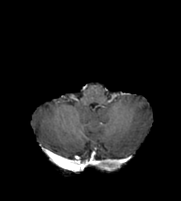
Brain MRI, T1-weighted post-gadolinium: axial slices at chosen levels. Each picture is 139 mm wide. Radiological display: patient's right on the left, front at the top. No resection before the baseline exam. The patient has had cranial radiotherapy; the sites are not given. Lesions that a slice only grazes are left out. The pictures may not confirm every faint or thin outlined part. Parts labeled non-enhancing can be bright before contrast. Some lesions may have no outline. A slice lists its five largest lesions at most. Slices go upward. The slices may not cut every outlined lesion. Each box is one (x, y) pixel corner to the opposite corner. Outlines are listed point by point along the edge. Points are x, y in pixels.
Slice 1: Sheet-like enhancing lesion over the left cerebral hemisphere, 15 mm long and up to 5 mm thick, outline 119,164 122,164 122,167 119,168 116,171 105,171 103,170 106,166 118,166.
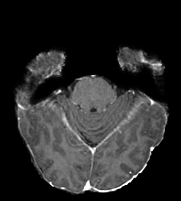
Slice 2: Plaque-like enhancing deposit over the right parieto-occipital region, 31 mm long and up to 2 mm thick, (34, 159); sheet-like enhancing lesion over the left cerebral hemisphere, 56 mm from end to end in two parts, parts at outline 134,174 138,174 138,176 137,176 127,185 125,185 120,189 114,190 113,191 109,191 108,192 99,192 98,190 99,189 111,189 115,187 118,187 120,186 121,184 124,183 131,178 and outline 152,145 155,145 155,148 151,153 151,156 146,164 146,167 139,174 138,171 142,168 142,166 144,165 148,158 148,150 149,149 148,148.
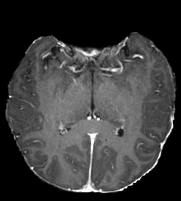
Slice 3: Thin, surface-based enhancing metastasis over the right parieto-occipital region, 39 mm long and up to 2 mm thick, (26, 160); thin, surface-based enhancing metastasis over the right frontotemporal region, 17 mm long and up to 2 mm thick, (39, 38); thin, surface-based enhancing metastasis over the paramedian frontal region, 19 × 7 mm, outline 76,48 82,49 88,53 90,53 94,49 97,49 100,53 96,56 84,56 83,54 78,52; thin, surface-based enhancing metastasis over the left cerebral hemisphere, 76 mm long and up to 3 mm thick, (164, 141).
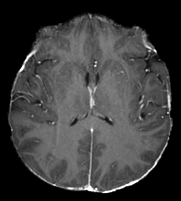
Slice 4: Sheet-like enhancing lesion over the right frontotemporal region, 42 mm from end to end in four parts, largest parts at outline 14,82 16,82 16,85 13,88 and outline 24,65 24,71 23,72 22,72 17,76 19,73 19,71 21,69 21,68 and outline 34,45 37,45 38,50 33,54 25,65 24,62; sheet-like enhancing lesion over the right parieto-occipital region, 33 mm long and up to 2 mm thick, (30, 168); thin, surface-based enhancing metastasis over the left cerebral hemisphere, 102 mm from end to end in five parts, largest parts at outline 164,146 166,147 161,156 160,160 157,163 157,165 141,180 135,184 125,187 122,189 118,189 111,193 102,193 104,190 109,190 111,188 120,187 140,177 153,165 155,160 161,153 161,151 and outline 166,77 169,78 169,86 171,90 171,95 169,96 171,97 171,102 170,103 171,111 169,112 168,91 167,90 and outline 169,115 170,116 173,121 173,126 171,127 171,120 169,118.
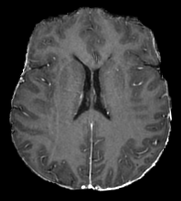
Slice 5: Thin, surface-based enhancing metastasis over the right frontotemporal region, 56 mm from end to end in two parts, parts at outline 19,83 19,87 17,90 16,97 13,101 13,105 11,107 11,100 13,98 14,91 16,89 16,86 and outline 30,37 32,37 32,40 30,42 30,50 28,52 28,62 27,63 27,66 25,69 24,74 22,76 22,79 20,81 19,82 19,79 22,74 23,69 25,65 25,62 26,61 26,52 27,51 27,45 28,44 28,42 29,41 29,39; thin, surface-based enhancing metastasis over the right parieto-occipital region, 44 mm long and up to 3 mm thick, (62, 185); thin, surface-based enhancing metastasis over the left cerebral hemisphere, 97 mm from end to end in two parts, parts at outline 163,150 163,151 163,153 159,158 159,160 141,179 137,180 135,182 133,182 132,184 129,184 127,186 119,189 99,190 100,188 107,188 108,187 118,187 120,185 124,184 130,180 133,180 136,177 140,176 143,172 153,163 156,159 157,155 158,155 and outline 165,82 167,82 168,84 168,94 170,96 170,98 171,99 171,103 169,104 169,105 171,108 171,122 170,123 171,131 169,133 169,139 166,144 166,137 167,136 167,133 169,131 169,122 168,121 168,118 169,117 168,115 169,114 169,107 168,106 168,102 167,101 167,92 166,91 166,85.
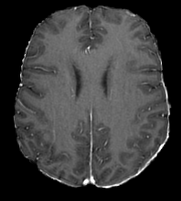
Slice 6: Thin, surface-based enhancing metastasis over the right frontotemporal region, 39 mm from end to end in five parts, largest parts at outline 20,72 22,72 22,81 20,80 and outline 27,53 27,56 24,58 24,55 and (28, 46); plaque-like enhancing deposit over the right parieto-occipital region, 31 mm long and up to 3 mm thick, (56, 178); thin, surface-based enhancing metastasis over the left cerebral hemisphere, 112 mm from end to end in two parts, parts at outline 167,117 169,118 169,133 168,134 169,138 165,145 159,151 157,156 148,164 148,166 140,174 128,181 124,182 123,184 110,188 103,188 104,184 106,185 113,184 114,182 120,182 124,180 129,176 136,173 142,167 157,150 157,148 165,139 167,133 and outline 160,53 161,54 161,59 162,60 162,66 163,67 162,70 163,81 165,83 166,88 168,92 169,116 167,116 168,113 166,109 166,95 163,90 163,86 161,83 161,63 158,57 158,54.
Number of metastases: four; total tumor volume 22 mL. The largest by volume lies over the left cerebral hemisphere and measures 112 × 34 mm.